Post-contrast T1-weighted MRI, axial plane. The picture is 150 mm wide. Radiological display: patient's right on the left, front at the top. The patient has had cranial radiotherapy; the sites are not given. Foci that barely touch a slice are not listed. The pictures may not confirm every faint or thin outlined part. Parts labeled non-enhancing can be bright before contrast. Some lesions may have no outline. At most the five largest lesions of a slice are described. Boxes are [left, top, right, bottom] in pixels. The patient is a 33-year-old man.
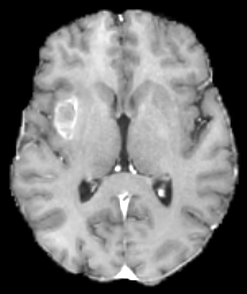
- A lesion in the right cerebral hemisphere measures 26 × 16 mm. It has a part labeled non-enhancing. Location in the picture: box [54, 97, 78, 140].